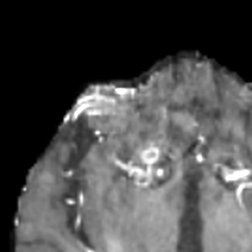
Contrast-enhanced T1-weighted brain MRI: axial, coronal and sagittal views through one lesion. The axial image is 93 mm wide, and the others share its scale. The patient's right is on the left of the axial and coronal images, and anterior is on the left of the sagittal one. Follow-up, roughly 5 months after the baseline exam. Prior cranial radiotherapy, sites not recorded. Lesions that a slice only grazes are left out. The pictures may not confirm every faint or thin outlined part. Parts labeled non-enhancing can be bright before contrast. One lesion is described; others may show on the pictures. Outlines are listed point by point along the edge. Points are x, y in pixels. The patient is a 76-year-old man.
Axial: 9 × 7 mm, outline (147, 147) (158, 147) (162, 151) (162, 157) (156, 164) (142, 164) (139, 161) (139, 152).
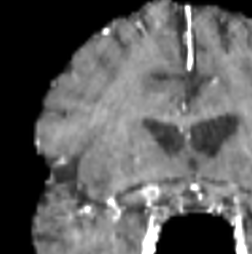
Coronal: 9 × 7 mm, outline (142, 183) (158, 183) (158, 188) (162, 191) (162, 195) (157, 200) (146, 200) (139, 193).
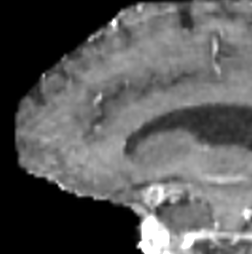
Sagittal: 9 × 6 mm, outline (151, 183) (164, 184) (164, 195) (157, 200) (144, 199).
Findings: The images show a metastasis in the right cerebral hemisphere. It measures 9 × 7 mm in the axial plane and 6 mm in total height, with a volume of 0.18 mL. The non-enhancing core makes up 6% of its volume.